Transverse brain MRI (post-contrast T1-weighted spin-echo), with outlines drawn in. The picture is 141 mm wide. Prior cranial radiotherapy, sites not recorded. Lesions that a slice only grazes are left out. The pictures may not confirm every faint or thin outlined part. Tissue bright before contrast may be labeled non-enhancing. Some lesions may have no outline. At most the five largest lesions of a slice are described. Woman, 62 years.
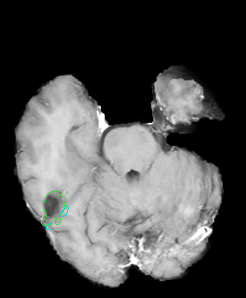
Cyan: tumor; green: surgical cavity.
- There is a surgical cavity in the right temporal lobe, 20 × 13 mm on this slice.
- Enhancing tissue at the cavity margin, 3 mm, lies in the right temporal lobe. It is faint on this slice.
- There is enhancing tissue at the cavity margin in the right temporal lobe, measuring 6 × 3 mm. Its enhancement is faint at this level.